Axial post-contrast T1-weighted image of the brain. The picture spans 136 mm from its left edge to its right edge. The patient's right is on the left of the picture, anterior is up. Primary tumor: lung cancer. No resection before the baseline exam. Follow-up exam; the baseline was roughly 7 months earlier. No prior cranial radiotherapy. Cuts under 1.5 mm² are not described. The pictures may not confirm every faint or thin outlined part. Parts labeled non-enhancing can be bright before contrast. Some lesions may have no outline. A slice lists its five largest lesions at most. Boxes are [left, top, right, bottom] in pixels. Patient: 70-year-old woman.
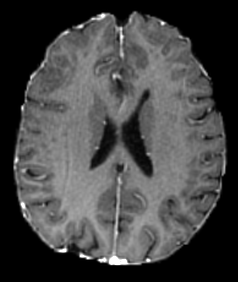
There is a plaque-like enhancing deposit over the right frontal region, measuring 11 mm long and up to 4 mm thick. Location in the picture: box [91, 13, 109, 21].